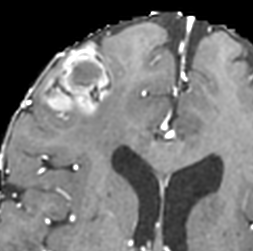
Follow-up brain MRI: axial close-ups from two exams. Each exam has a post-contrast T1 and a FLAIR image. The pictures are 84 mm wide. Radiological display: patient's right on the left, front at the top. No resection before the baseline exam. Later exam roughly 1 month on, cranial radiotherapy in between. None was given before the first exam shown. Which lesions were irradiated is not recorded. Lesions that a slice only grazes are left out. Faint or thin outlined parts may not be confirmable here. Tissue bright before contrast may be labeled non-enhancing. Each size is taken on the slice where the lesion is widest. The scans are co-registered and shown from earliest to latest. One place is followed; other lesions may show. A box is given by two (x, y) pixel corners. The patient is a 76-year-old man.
First exam: 26 × 21 mm, 5.8 mL, box (39, 44)-(113, 115).
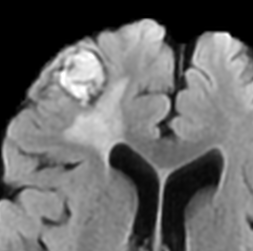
First exam, FLAIR: edema 28 × 19 mm at this level, 6.6 mL in all.
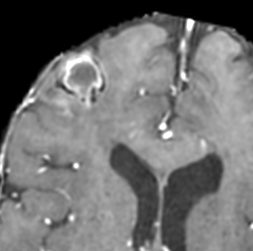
Second exam: 22 × 17 mm, 2.9 mL, box (52, 52)-(109, 109).
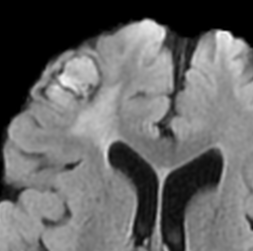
Second exam, FLAIR: edema 22 × 18 mm at this level, 2.8 mL in all.
{"lesion": "metastasis in the right frontal lobe", "second exam": "measures 22 mm, previously 26 mm (volume 5.8 to 2.9 mL)", "edema": "decreased, 6.6 to 2.8 mL"}